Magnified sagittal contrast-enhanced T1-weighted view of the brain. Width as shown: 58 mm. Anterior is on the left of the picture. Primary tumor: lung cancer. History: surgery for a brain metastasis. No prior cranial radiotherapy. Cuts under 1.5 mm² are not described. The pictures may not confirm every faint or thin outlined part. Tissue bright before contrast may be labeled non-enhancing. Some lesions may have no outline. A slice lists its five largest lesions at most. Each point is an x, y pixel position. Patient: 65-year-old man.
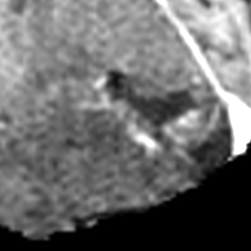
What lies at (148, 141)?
Enhancement along the surgical cavity in the right cerebellar hemisphere measures 29 × 20 mm in six parts.